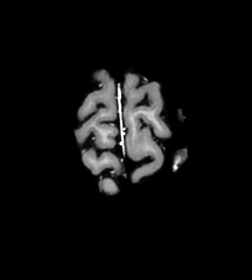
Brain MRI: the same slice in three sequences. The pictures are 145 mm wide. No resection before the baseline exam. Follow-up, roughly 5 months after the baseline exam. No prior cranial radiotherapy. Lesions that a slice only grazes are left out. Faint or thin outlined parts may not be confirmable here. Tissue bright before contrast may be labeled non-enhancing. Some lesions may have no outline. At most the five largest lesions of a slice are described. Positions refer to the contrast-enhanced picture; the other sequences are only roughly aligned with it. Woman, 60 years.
Contrast-enhanced T1-weighted image.
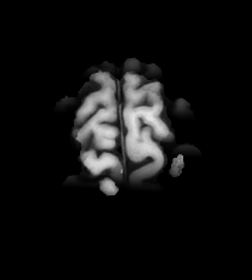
Pre-contrast T1-weighted image.
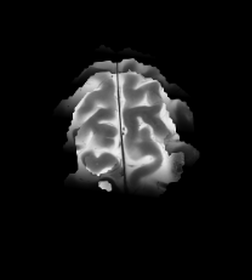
T2-weighted image.
At the surface of the left frontal region there is an enhancing lesion, 8 × 3 mm.